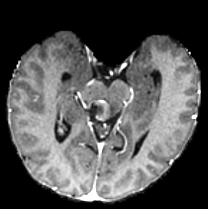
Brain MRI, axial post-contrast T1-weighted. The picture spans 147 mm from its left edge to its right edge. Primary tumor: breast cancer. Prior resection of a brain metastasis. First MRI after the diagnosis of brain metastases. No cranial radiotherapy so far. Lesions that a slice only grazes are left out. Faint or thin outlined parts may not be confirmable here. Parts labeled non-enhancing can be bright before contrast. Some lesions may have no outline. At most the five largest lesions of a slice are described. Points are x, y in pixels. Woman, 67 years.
There is a surgical cavity on the right, 15 × 11 mm on this slice. Position: (95, 110). Enhancement along the surgical cavity in the brainstem measures 16 mm long and up to 6 mm thick. It is partly non-enhancing. Position: (104, 106).